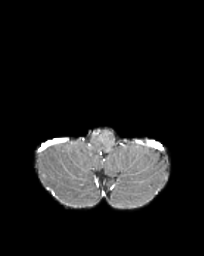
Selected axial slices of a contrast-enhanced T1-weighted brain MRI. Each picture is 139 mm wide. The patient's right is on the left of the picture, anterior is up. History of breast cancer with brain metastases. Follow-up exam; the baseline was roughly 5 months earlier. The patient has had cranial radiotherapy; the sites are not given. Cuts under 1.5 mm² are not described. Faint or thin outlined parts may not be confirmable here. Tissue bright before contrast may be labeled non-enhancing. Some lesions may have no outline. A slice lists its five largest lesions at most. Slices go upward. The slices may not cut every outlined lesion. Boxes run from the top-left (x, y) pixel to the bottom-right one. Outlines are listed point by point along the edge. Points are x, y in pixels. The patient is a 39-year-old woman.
Slice 1: Lesion in the right cerebellar hemisphere, 5 mm, box (41, 174) to (47, 178).
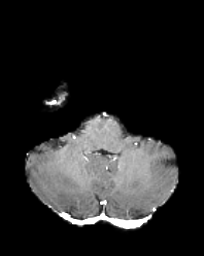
Slice 2: No lesion marked on this slice.
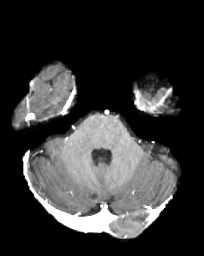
Slice 3: Enhancing lesion in the right temporal lobe, 6 × 6 mm, box (27, 113) to (35, 120).
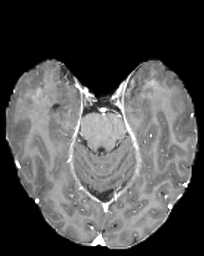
Slice 4: Enhancing nodule in the left temporo-occipital region, 3 mm, box (164, 195) to (168, 199).
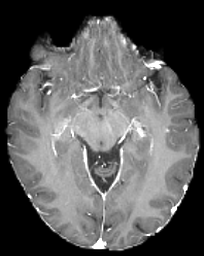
Slice 5: Enhancing lesion in the left temporal lobe, 4 mm, box (165, 128) to (170, 133).
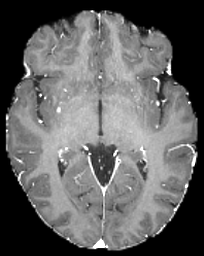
Slice 6: Metastasis in the right deep gray matter, 5 mm, box (56, 107) to (61, 113).
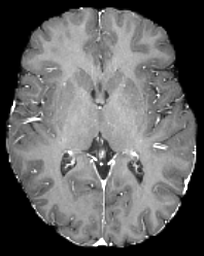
Slice 7: No metastasis is outlined at this level.
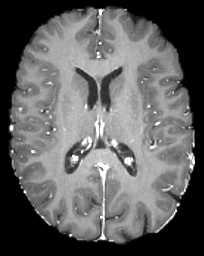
Slice 8: Enhancing lesion in the right frontoparietal region, 2 mm, box (20, 109) to (22, 112).
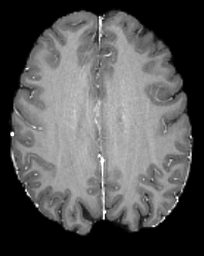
Slice 9: No lesion marked on this slice.
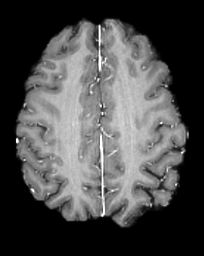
Slice 10: No metastasis recorded here.
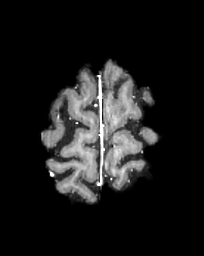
Slice 11: No lesion marked on this slice.
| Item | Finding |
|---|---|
| Metastases | 6, total 0.19 mL |
| Largest by volume | 6 × 6 mm in the right temporal lobe |
| Compartments | 5 supratentorial, 1 infratentorial |